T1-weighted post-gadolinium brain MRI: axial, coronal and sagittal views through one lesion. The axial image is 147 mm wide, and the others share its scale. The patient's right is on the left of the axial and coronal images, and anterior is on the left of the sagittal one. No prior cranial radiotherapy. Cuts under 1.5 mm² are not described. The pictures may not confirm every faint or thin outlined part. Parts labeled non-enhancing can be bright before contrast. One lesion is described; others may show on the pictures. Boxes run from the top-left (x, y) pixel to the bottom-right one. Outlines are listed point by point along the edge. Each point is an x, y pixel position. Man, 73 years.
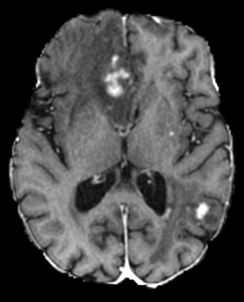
Axial: 8 × 4 mm, outline 168,208 171,209 171,212 169,215 168,219 166,217 164,219 161,219 161,217 162,217 165,214 165,213 167,212.
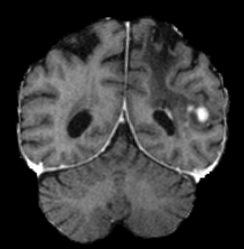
Coronal: 7 × 3 mm, box (165, 109) to (173, 119).
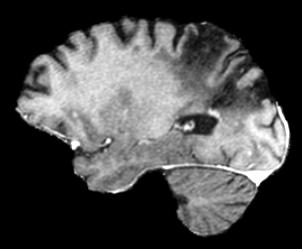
Sagittal: 8 × 4 mm, box (208, 110) to (219, 117).
- There is an enhancing lesion in the left parietal lobe.
- It measures 8 × 4 mm in the axial plane and 6 mm in total height, with a volume of 0.06 mL.